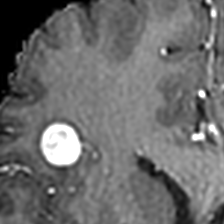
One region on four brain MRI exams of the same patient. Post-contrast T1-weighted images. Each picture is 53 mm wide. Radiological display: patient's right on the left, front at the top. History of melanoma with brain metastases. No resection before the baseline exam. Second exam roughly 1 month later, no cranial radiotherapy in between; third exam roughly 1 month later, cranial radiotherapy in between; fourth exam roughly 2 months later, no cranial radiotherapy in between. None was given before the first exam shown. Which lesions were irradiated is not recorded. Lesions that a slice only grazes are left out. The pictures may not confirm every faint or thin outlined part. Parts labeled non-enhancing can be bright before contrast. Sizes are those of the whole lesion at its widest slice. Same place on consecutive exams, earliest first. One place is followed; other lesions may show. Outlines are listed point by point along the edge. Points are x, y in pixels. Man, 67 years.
First exam: 12 × 11 mm, 0.57 mL, outline 56,120 69,123 86,143 75,164 47,164 40,156 40,133.
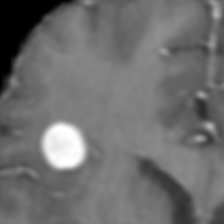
Second exam: 14 × 12 mm, 1.0 mL, outline 50,120 72,120 87,135 88,158 80,167 53,170 43,160 37,136.
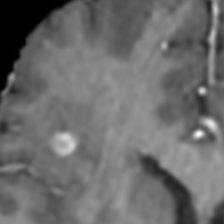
Third exam: 9 × 7 mm, 0.21 mL, outline 56,129 78,132 79,144 72,158 56,158 49,148 49,136.
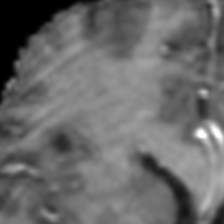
Fourth exam: no lesion outlined at this place.
A metastasis in the right frontal lobe is followed. On the second exam, it measures 14 mm, previously 12 mm (volume 0.57 to 1.0 mL). On the third exam, it is smaller: 9 mm, previously 14 mm. On the fourth exam, it is no longer outlined (previously 9 mm).